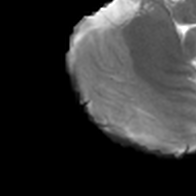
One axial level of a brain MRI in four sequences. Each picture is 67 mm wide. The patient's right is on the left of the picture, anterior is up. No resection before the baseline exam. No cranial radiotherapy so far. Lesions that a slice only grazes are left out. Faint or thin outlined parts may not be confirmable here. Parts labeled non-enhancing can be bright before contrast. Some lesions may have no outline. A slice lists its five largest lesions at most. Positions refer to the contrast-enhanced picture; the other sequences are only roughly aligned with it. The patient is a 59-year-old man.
T2-weighted image.
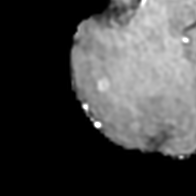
T1-weighted post-gadolinium image.
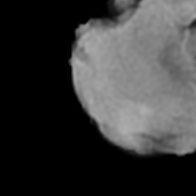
T2 FLAIR image.
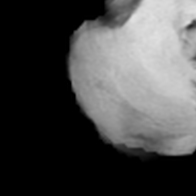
Unenhanced T1-weighted image.
In the right cerebellar hemisphere there is a metastasis, 5 × 5 mm.